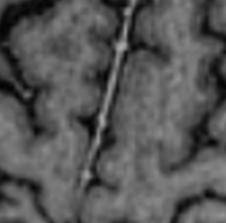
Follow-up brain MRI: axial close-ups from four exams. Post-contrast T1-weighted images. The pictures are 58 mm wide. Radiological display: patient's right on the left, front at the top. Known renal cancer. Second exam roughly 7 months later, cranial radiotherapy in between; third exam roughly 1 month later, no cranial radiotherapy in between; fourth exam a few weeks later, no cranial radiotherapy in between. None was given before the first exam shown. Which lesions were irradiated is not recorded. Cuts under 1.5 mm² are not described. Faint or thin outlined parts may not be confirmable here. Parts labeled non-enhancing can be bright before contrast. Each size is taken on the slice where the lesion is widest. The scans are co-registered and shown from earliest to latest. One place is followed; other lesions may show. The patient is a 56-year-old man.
First exam: no lesion outlined at this place.
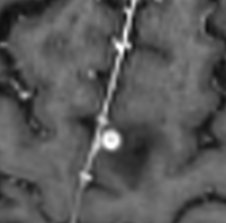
Second exam: 7 × 7 mm, 0.11 mL.
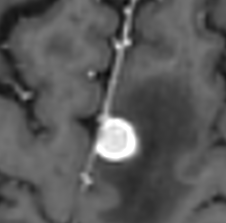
Third exam: 14 × 13 mm, 0.86 mL.
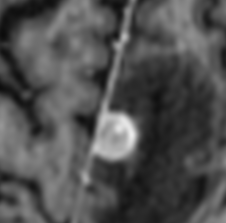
Fourth exam: 15 × 11 mm, 1.1 mL.
Target: a metastasis in the left frontal lobe. On the second exam, it has newly appeared (7 mm). On the third exam, it is larger: 14 mm, previously 7 mm. On the fourth exam, it measures 15 mm, previously 14 mm (volume 0.86 to 1.1 mL).